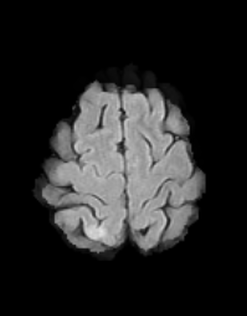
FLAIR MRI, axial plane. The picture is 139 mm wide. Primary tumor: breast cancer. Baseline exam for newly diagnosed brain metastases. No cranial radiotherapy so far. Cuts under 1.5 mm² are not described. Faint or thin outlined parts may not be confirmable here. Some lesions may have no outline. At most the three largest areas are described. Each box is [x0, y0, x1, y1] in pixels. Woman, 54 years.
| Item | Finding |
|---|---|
| Edema 1 | 14 × 10 mm in the right parietal lobe; box [84, 225, 108, 241] |